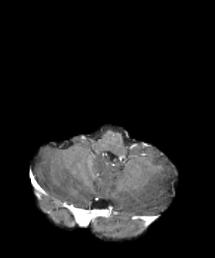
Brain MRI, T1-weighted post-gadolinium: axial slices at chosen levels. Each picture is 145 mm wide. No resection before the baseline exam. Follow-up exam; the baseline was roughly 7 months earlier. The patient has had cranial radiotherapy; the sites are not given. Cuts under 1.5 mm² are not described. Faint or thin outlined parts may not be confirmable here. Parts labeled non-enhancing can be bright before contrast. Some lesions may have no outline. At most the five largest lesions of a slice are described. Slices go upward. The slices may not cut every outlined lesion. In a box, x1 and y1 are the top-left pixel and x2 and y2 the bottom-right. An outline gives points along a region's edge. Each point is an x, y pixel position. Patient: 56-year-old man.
Slice 1: No metastasis is outlined at this level.
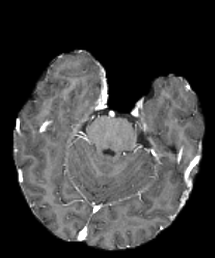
Slice 2: Plaque-like enhancing deposit over the right temporal region, 20 mm long and up to 3 mm thick, box x1=13 y1=130 x2=18 y2=160.
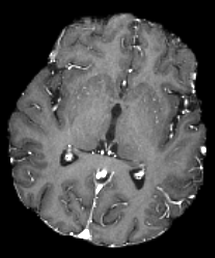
Slice 3: No metastasis is outlined at this level.
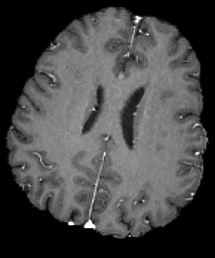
Slice 4: No metastasis is outlined at this level.
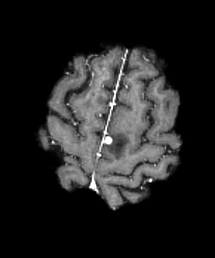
Slice 5: Enhancing nodule in the paramedian frontal region, 6 × 6 mm, box x1=104 y1=136 x2=113 y2=145.
Number of metastases: two; total tumor volume 0.40 mL. The largest by volume lies over the right temporal region and measures 20 × 4 mm.